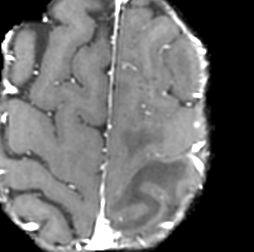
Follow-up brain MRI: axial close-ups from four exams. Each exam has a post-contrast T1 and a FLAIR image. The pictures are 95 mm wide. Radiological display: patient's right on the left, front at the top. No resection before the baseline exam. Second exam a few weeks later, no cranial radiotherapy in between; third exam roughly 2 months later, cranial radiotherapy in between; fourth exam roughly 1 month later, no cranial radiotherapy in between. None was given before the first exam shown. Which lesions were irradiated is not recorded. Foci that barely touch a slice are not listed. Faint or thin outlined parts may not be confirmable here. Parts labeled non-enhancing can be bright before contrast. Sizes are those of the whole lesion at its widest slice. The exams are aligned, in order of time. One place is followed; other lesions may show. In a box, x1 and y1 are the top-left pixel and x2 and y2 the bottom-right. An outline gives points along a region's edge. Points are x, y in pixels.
First exam: no lesion outlined at this place.
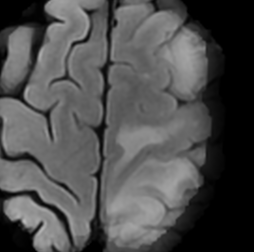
First exam, FLAIR image.
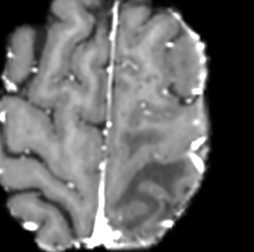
Second exam: no lesion outlined at this place.
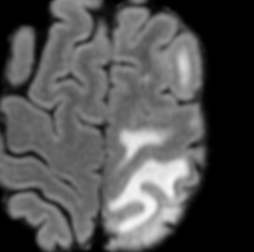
Second exam, FLAIR image.
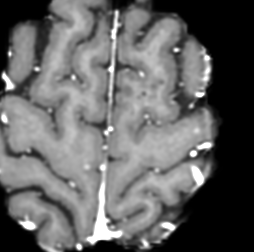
Third exam: 3 mm, 0.01 mL, faint, box x1=84 y1=162 x2=91 y2=170.
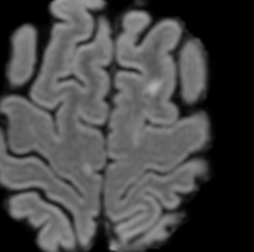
Third exam, FLAIR: no edema outlined at this level.
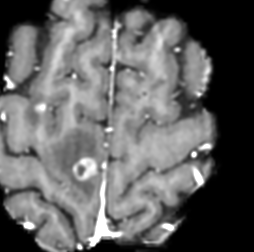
Fourth exam: 11 × 9 mm, 0.46 mL, outline 84,157 95,159 99,165 99,173 88,181 80,182 71,170 77,160.
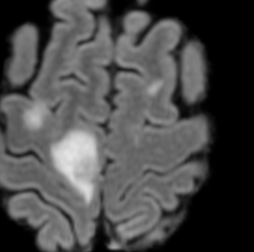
Fourth exam, FLAIR: edema 29 × 19 mm at this level, 6.6 mL in all.
A metastasis in the right frontoparietal region is followed. On the second exam, it has no outline yet. On the third exam, it has newly appeared (3 mm). On the fourth exam, it increased from 3 to 11 mm (volume 0.01 to 0.46 mL).